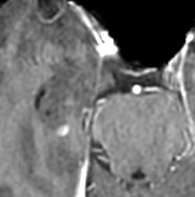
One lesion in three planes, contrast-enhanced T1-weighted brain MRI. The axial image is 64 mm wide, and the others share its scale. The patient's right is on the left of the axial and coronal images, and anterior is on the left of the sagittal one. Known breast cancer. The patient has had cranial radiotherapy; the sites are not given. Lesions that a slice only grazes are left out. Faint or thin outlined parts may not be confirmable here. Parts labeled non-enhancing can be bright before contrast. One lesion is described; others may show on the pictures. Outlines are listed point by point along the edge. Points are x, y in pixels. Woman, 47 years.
Axial: 5 × 4 mm, outline 64,124 70,126 70,132 68,136 61,138 56,135 56,131.
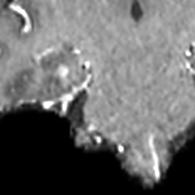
Coronal: 6 × 6 mm, outline 60,63 67,64 70,68 67,79 61,79 54,74.
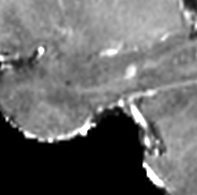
Sagittal: 6 × 4 mm, outline 132,62 140,70 135,77 125,79 128,64.
The images show a metastasis in the right temporal lobe. It measures 5 × 4 mm in the axial plane and 5 mm in total height, with a volume of 0.05 mL.